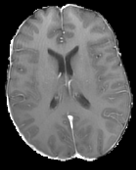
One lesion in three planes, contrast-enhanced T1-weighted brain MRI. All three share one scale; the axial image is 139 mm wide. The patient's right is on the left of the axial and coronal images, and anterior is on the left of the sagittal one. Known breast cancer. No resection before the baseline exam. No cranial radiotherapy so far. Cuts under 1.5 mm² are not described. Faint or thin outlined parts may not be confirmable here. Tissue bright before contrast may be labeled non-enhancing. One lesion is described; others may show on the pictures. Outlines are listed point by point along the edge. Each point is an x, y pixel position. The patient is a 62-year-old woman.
Axial: 150 mm from end to end in two parts, parts at (12, 41) and outline (26, 20) (26, 23) (25, 23) (23, 26) (21, 27) (21, 28) (19, 28) (19, 26).
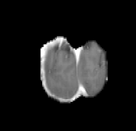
Coronal: 66 mm from end to end in two parts, parts at outline (57, 38) (67, 39) (67, 43) (63, 43) (62, 47) (52, 48) (47, 60) (45, 61) (45, 66) (47, 67) (47, 71) (45, 72) (47, 87) (51, 93) (54, 93) (61, 98) (65, 98) (65, 101) (61, 102) (50, 97) (46, 93) (43, 86) (43, 81) (41, 79) (41, 49) (44, 45) (54, 41) and outline (74, 93) (78, 93) (79, 94) (79, 97) (74, 101) (69, 101) (69, 97) (71, 97) (72, 96) (72, 94).
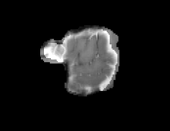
Sagittal: 85 mm from end to end in six parts, largest parts at (49, 53) and outline (85, 87) (91, 87) (91, 89) (89, 90) (91, 91) (92, 91) (93, 93) (92, 93) (90, 95) (85, 95) (84, 97) (82, 95) (74, 95) (74, 93) (75, 93) (76, 91) (79, 91) (80, 93) (80, 91) (83, 91) (84, 93) (84, 92) (84, 89) and outline (76, 62) (78, 63) (78, 65) (76, 65).
Findings: The images show a thin, surface-based enhancing metastasis over the right cerebral hemisphere. It extends over 150 mm in the axial plane and 122 mm in height; volume 35 mL.